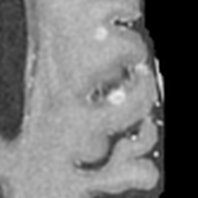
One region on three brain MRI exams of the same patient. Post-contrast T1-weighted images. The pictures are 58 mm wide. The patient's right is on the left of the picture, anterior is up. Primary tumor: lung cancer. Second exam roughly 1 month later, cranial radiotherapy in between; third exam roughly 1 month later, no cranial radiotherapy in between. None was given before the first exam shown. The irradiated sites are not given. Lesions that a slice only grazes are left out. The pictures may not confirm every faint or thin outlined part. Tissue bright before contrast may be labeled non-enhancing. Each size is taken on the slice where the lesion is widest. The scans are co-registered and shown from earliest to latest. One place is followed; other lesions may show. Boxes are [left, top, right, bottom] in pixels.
First exam: 6 × 5 mm, 0.07 mL, box [109, 90, 126, 106].
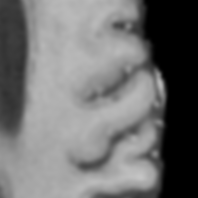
Second exam: no lesion outlined at this place.
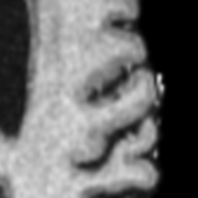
Third exam: no lesion outlined at this place.
Target: a metastasis in the left frontal lobe. On the second exam, it has no outline now; it measured 6 mm. On the third exam, it still has no outline.